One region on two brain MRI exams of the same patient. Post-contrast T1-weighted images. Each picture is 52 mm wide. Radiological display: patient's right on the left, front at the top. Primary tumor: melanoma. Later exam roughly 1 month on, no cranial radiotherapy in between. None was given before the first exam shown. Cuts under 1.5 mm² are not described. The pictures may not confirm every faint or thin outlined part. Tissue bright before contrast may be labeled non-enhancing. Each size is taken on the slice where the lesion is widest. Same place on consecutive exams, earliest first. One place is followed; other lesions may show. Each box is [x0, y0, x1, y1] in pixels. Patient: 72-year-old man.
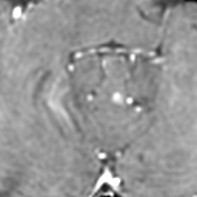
First exam: 4 mm, 0.03 mL, box [110, 92, 124, 106].
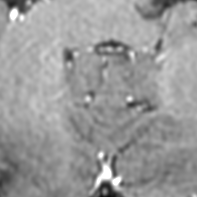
Second exam: 2 mm, 0.005 mL, faint, box [113, 92, 119, 97].
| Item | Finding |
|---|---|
| Lesion | metastasis in the cerebellum near the midline |
| Second exam | decreased from 4 to 2 mm (volume 0.03 to 0.005 mL) |